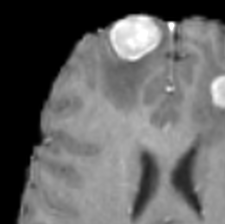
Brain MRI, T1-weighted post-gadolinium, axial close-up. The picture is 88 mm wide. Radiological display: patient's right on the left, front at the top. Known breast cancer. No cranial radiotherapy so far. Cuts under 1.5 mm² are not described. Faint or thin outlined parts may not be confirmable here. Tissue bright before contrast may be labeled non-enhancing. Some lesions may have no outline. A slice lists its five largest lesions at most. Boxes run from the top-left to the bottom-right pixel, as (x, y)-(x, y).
A metastasis, 21 × 18 mm, lies in the right frontal lobe. Position: box (108, 14)-(160, 62). There is an enhancing mass in the left frontal lobe, measuring 13 × 7 mm in the part shown. Position: box (210, 76)-(224, 109).